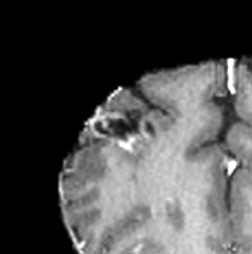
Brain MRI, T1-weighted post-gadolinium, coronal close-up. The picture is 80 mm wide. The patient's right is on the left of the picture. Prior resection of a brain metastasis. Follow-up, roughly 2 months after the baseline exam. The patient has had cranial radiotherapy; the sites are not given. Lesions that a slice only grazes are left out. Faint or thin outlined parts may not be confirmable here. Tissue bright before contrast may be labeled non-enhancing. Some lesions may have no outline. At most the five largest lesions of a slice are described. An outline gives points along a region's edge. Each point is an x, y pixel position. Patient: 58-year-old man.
Findings: Postoperative cavity in the right frontal lobe, 13 × 7 mm. Position: outline (109, 118) (124, 118) (128, 123) (135, 125) (136, 131) (125, 141) (106, 138) (96, 130) (95, 125) (102, 123) (104, 127) (107, 127). In the right frontal lobe there is enhancement along the surgical cavity, 17 mm long and up to 4 mm thick. Location in the picture: outline (97, 112) (122, 112) (124, 116) (129, 119) (128, 123) (123, 118) (109, 119) (108, 127) (102, 127) (100, 123) (98, 123) (95, 127) (97, 130) (105, 134) (107, 138) (120, 138) (122, 140) (126, 140) (130, 134) (138, 132) (138, 140) (134, 148) (121, 149) (116, 145) (111, 145) (104, 138) (95, 138) (90, 133) (90, 119) (94, 117).
Impression: Enhancement along the surgical cavity in the right frontal lobe.